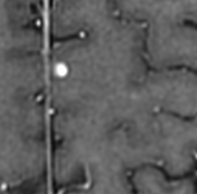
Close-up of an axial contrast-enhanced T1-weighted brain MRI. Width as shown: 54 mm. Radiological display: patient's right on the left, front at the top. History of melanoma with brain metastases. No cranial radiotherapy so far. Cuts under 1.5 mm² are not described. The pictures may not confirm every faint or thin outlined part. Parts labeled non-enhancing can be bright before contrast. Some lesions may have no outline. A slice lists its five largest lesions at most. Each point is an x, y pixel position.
{"lesion 1": "lesion in the paramedian frontal region, 5 × 4 mm, with a part labeled non-enhancing; (60, 68)", "lesion 2": "metastasis in the left frontoparietal region, 2 mm, faint; (135, 94)"}